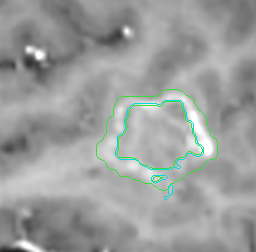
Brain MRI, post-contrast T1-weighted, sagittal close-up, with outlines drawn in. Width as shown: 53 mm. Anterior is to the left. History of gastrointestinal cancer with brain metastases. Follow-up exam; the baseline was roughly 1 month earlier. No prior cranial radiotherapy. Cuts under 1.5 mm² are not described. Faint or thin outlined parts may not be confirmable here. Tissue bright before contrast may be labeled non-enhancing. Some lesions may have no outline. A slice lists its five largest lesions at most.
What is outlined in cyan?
Postoperative cavity in the left temporal lobe, 18 × 14 mm.
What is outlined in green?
Enhancing tissue at the cavity margin in the left temporal lobe measures 25 mm long and up to 4 mm thick.